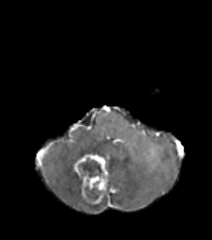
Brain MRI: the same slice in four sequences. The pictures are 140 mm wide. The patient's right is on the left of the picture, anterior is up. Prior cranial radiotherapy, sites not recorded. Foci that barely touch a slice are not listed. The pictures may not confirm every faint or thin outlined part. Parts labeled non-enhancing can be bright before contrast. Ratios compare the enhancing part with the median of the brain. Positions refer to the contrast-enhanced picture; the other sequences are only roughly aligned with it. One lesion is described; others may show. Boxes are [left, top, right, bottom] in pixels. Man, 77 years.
T1-weighted post-gadolinium image.
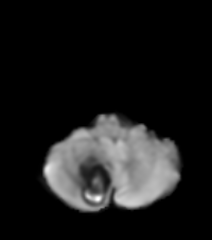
Diffusion-weighted image.
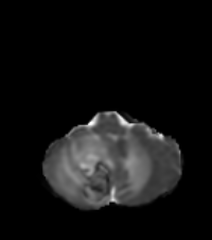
ADC map.
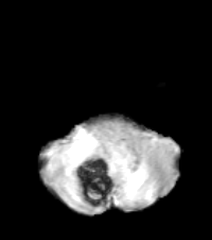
Susceptibility-weighted image.
Findings: A centrally non-enhancing metastasis in the right cerebellar hemisphere measures 35 × 24 mm. It is partly non-enhancing. Position: box [73, 154, 109, 205]. The ADC of the enhancing part is about 1.2 times that of brain.